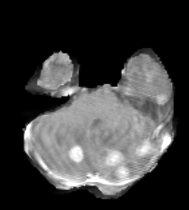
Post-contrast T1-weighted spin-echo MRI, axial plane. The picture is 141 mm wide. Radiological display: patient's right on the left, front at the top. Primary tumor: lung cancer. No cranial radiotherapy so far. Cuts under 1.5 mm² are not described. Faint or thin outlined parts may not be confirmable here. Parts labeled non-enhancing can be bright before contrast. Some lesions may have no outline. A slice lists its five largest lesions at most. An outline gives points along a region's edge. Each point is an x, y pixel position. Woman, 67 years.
{"lesions on this slice": 4, "lesion 1": "enhancing metastasis in the right cerebellar hemisphere, 14 × 11 mm; outline 76,145 79,145 82,149 81,163 73,162 72,160 69,159 68,156 68,151 71,150 73,147 75,147", "lesion 2": "enhancing mass in the left cerebellar hemisphere, 16 × 11 mm; outline 100,151 106,151 108,156 111,153 116,153 119,155 117,158 117,162 110,163 106,160 98,159 98,154", "lesion 3": "enhancing metastasis in the left posterior fossa, 6 × 5 mm; outline 141,147 147,148 147,151 146,151 145,153 141,153 140,152 140,148", "lesion 4": "metastasis in the left temporal lobe, 11 × 10 mm; outline 157,95 165,95 167,99 165,106 156,107 153,99"}